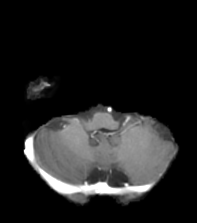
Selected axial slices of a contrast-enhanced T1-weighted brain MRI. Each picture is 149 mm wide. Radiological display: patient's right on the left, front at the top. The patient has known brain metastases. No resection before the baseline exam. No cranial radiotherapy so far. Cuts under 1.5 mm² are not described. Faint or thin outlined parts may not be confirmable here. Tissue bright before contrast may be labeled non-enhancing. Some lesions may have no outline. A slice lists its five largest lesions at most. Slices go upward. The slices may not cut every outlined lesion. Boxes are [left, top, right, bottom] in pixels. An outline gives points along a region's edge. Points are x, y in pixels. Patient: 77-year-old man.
Slice 1: No metastasis is outlined at this level.
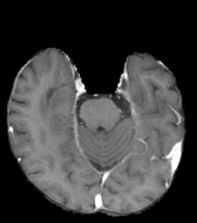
Slice 2: No lesion marked on this slice.
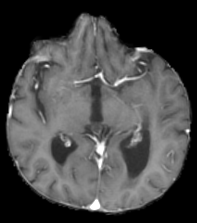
Slice 3: No metastasis recorded here.
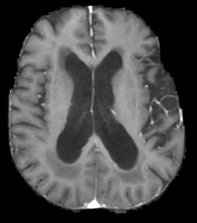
Slice 4: No lesion marked on this slice.
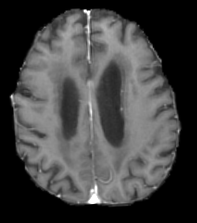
Slice 5: No lesion marked on this slice.
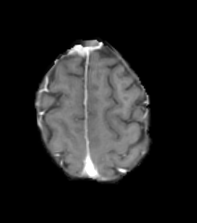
Slice 6: Sheet-like enhancing lesion over the paramedian frontal region, 29 × 10 mm, outline 92,41 102,42 104,45 102,49 97,50 90,54 89,53 87,54 86,57 81,57 77,54 75,55 68,55 67,54 68,50 70,50 74,46 81,44 87,49 88,49 89,45 92,44.
- A single metastasis is outlined over the paramedian frontal region: 29 × 10 mm, 1.4 mL.